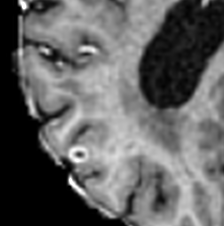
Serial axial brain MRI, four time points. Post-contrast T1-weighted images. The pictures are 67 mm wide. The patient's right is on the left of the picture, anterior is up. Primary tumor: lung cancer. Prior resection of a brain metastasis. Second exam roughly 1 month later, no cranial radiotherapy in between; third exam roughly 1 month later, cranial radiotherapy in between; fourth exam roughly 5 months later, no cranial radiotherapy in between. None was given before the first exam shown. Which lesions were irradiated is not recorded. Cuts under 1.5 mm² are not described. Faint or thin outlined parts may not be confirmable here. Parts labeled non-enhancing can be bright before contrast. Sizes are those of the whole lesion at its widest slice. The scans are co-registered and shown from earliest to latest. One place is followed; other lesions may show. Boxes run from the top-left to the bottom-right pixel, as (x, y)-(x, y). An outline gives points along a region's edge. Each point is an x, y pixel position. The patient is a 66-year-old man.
First exam: 8 × 6 mm, 0.10 mL, outline (72, 146) (85, 146) (88, 149) (88, 161) (72, 162) (69, 157) (69, 149).
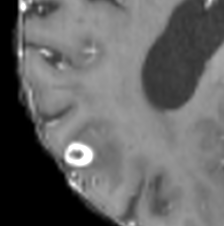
Second exam: 10 × 8 mm, 0.28 mL, outline (69, 144) (85, 144) (91, 148) (92, 162) (87, 167) (70, 167) (64, 160) (64, 148).
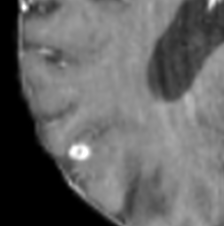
Third exam: 8 × 6 mm, 0.16 mL, outline (76, 144) (85, 144) (93, 150) (85, 162) (69, 159) (69, 147).
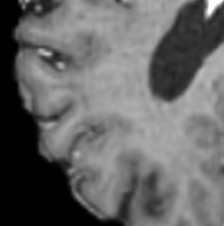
Fourth exam: 3 mm, 0.01 mL, faint, box (72, 150)-(81, 157).
Target: a lesion in the right parietal lobe. On the second exam, it measures 10 mm against 8 mm before (volume 0.10 to 0.28 mL). On the third exam, it measures 8 mm against 10 mm before (volume 0.28 to 0.16 mL). On the fourth exam, it is smaller: 3 mm, previously 8 mm (volume 0.16 to 0.01 mL).